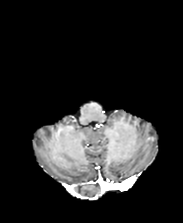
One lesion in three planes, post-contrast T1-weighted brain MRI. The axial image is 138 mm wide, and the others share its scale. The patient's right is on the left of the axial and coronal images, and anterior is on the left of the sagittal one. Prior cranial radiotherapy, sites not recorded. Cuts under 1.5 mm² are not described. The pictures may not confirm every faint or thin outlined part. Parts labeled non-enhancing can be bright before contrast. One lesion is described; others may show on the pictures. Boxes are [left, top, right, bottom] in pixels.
Axial: 5 mm, box [148, 137, 154, 140].
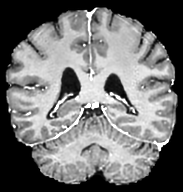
Coronal: 4 mm, box [148, 157, 153, 160].
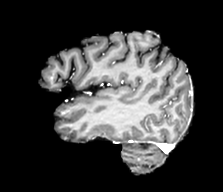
Sagittal: 2 mm, box [138, 158, 140, 160].
The images show an enhancing metastasis in the left cerebellar hemisphere. Overall size: 5 mm axially, 2 mm craniocaudally; volume 0.01 mL.